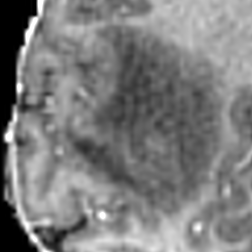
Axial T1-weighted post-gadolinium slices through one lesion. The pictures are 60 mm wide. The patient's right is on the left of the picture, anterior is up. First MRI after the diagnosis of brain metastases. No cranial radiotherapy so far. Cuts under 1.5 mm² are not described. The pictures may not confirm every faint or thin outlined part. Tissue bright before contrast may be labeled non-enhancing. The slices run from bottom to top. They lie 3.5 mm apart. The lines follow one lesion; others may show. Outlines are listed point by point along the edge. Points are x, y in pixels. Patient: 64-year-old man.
Slice 1: the lesion has no outline here.
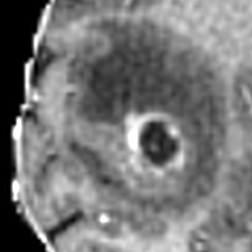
Slice 2: 19 × 17 mm, with a non-enhancing core, outline 147,107 172,114 190,140 189,162 164,181 133,175 125,165 125,114 142,113.
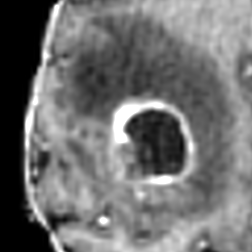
Slice 3: 25 × 22 mm, with a non-enhancing core, outline 127,100 179,106 196,137 190,180 143,202 109,179 112,115.
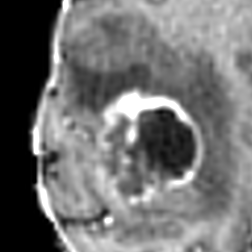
Slice 4: 30 × 28 mm, with a non-enhancing core, outline 134,88 190,107 205,159 189,190 118,211 94,189 94,134 101,108.
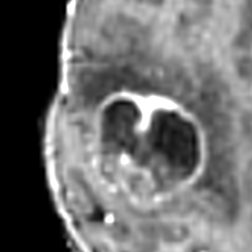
Slice 5: 31 × 30 mm, with a non-enhancing core, outline 123,86 189,107 211,147 202,179 153,211 105,202 87,165 95,105.
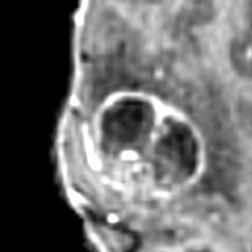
Slice 6: 31 × 27 mm, with a non-enhancing core, outline 123,86 180,105 205,135 202,179 144,214 105,192 86,165 95,105.
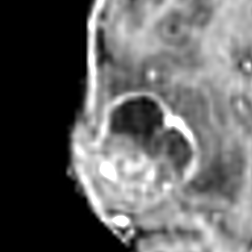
Slice 7: 28 × 25 mm, with a non-enhancing core, outline 126,91 159,95 202,144 202,171 171,199 123,199 103,172 94,128 101,108.
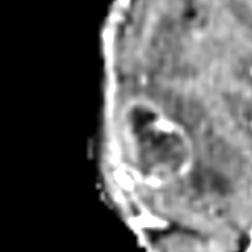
Slice 8: 22 × 17 mm, with a non-enhancing core, outline 133,101 160,105 192,143 192,171 159,190 137,180 116,141 122,108.
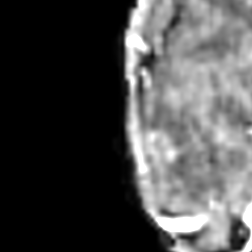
Slice 9: 10 × 6 mm, outline 150,133 165,134 168,142 180,146 181,158 174,163 161,163 146,154 145,136.
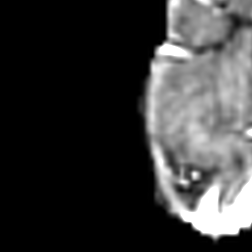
Slice 10: the lesion has no outline here.
There is a centrally non-enhancing metastasis in the right frontoparietal region. Overall size: 31 × 30 mm axially, 29 mm craniocaudally; volume 11 mL. About 46% of the lesion does not enhance.